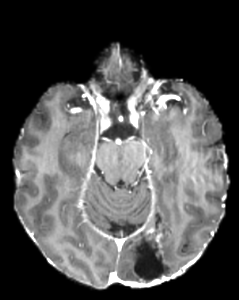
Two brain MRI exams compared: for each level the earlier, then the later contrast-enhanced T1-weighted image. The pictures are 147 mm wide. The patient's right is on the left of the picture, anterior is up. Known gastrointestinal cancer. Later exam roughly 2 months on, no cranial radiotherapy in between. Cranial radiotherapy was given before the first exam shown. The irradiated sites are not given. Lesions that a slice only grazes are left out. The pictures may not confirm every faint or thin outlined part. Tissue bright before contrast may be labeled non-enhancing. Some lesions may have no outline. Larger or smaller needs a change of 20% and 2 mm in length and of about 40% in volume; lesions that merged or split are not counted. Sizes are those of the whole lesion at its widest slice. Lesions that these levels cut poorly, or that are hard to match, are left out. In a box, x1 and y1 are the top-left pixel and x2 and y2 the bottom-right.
Level 1, earlier: enhancing tissue at the cavity margin near the tentorium on the left, 14 mm, box x1=145 y1=229 x2=165 y2=246.
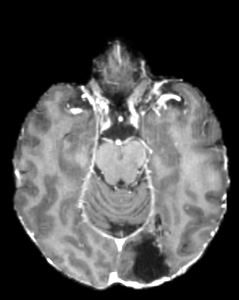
Level 1, later: the enhancing tissue at the cavity margin near the tentorium on the left is no longer outlined (previously 14 mm).
- Outlined metastases on the whole exam apart from tissue at the site of surgery: none earlier, none now.
- Their total volume went from 0 to 0 mL.
- Among the lesions described: one no longer outlined.